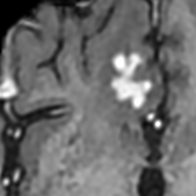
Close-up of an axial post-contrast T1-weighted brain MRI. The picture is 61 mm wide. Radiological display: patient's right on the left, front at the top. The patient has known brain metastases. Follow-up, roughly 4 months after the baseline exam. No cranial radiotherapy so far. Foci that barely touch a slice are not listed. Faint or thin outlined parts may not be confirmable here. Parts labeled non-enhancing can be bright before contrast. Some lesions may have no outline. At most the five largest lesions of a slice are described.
A metastasis in the right cerebral hemisphere measures 19 × 12 mm.